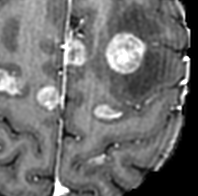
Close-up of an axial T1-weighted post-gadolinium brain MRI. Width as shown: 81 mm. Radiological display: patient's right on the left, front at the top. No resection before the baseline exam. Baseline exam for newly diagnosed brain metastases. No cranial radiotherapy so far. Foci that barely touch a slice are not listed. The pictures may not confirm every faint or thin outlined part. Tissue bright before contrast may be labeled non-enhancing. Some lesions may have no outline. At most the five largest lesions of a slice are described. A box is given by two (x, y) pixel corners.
{"lesion 1": "metastatic lesion in the right frontal lobe, 13 × 11 mm in the part shown; box (0, 68)-(25, 96)", "lesion 2": "enhancing lesion in the right frontal lobe, 11 × 10 mm; box (36, 84)-(61, 111)", "lesion 3": "enhancing lesion in the left frontal lobe, 12 × 9 mm, non-enhancing center; box (66, 39)-(87, 67)", "lesion 4": "metastasis in the left frontal lobe, 11 × 7 mm; box (94, 104)-(120, 120)", "lesion 5": "metastasis in the left frontal lobe, 18 × 17 mm, small non-enhancing parts; box (105, 32)-(146, 75)"}